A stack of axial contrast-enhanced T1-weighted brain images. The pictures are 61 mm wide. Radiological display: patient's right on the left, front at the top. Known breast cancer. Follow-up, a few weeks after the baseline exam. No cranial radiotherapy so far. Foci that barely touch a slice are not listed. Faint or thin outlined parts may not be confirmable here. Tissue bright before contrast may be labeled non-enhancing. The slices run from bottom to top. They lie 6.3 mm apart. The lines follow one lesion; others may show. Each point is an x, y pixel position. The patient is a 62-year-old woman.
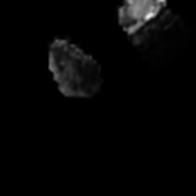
Slice 1: the lesion has no outline here.
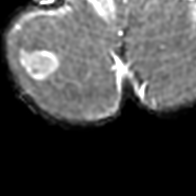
Slice 2: 32 × 11 mm in two parts, parts at (40, 64) and (91, 113).
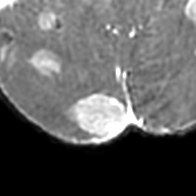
Slice 3: 37 × 15 mm in two parts, parts at (47, 63) and (99, 114).
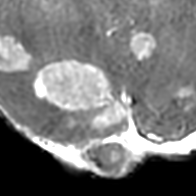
Slice 4: 32 × 20 mm in two parts, parts at (76, 87) and (72, 122).
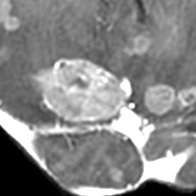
Slice 5: 31 × 20 mm, (76, 89).
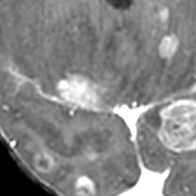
Slice 6: 17 × 10 mm, (80, 90).
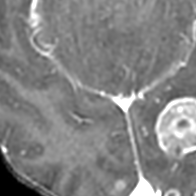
Slice 7: the lesion has no outline here.
- There is an enhancing mass in the right cerebellar hemisphere.
- It measures 37 × 15 mm in the axial plane and 32 mm in total height, with a volume of 8.2 mL.